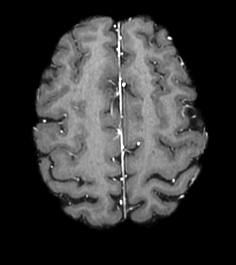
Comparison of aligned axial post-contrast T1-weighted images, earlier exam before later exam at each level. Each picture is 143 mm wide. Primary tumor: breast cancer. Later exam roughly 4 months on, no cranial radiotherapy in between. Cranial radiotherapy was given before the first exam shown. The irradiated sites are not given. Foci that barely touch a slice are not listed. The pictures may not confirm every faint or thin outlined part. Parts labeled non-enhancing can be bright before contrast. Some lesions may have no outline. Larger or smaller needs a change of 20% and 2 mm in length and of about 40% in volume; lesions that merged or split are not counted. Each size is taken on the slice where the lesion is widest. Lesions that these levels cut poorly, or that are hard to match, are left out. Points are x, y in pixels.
Level 1, earlier: no lesion outlined.
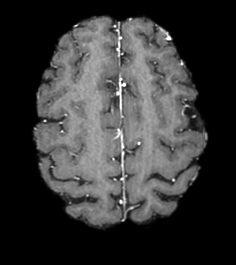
Level 1, later: the lesion at the surface of the left frontal lobe has newly appeared (8 mm), (161, 29).
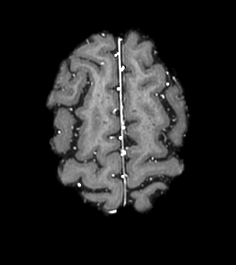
Level 2, earlier: lesion at the surface of the left frontal region, 4 mm.
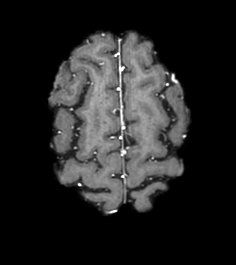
Level 2, later: the lesion at the surface of the left frontal region has grown from 4 to 10 mm (volume 0.005 to 0.05 mL).
Findings: Among the lesions described: one larger and one new.
Impression: New and larger lesions.